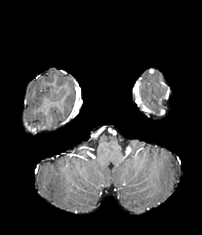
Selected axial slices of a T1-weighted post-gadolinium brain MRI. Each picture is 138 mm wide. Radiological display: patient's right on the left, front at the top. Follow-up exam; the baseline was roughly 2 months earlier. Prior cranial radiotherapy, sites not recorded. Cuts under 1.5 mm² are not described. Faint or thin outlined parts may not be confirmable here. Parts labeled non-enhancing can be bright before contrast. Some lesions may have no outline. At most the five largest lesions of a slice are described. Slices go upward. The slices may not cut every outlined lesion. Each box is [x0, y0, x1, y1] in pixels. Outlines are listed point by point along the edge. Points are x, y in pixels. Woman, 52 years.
Slice 1: Enhancing lesion in the left temporal region, 4 mm, box [149, 69, 154, 74].
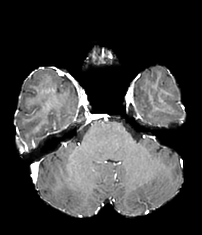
Slice 2: No metastasis is outlined at this level.
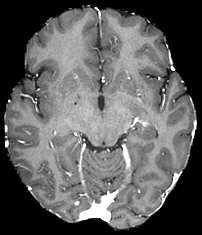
Slice 3: Enhancing metastasis near the tentorium on the right, 5 mm, box [74, 200, 80, 206].
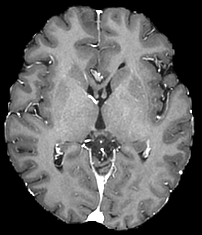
Slice 4: No metastasis recorded here.
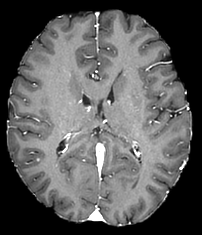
Slice 5: Enhancing lesion in the right temporoparietal region, 4 mm, box [36, 158, 41, 162].
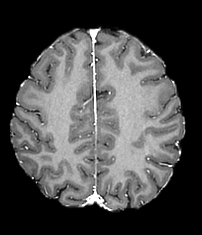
Slice 6: Faint lesion in the left frontoparietal region, 3 mm, box [157, 112, 160, 115].
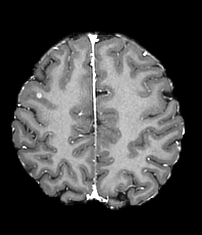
Slice 7: Enhancing nodule in the right frontal lobe, 5 × 5 mm, box [36, 92, 42, 99].
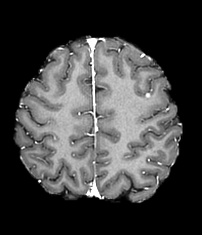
Slice 8: Metastasis in the left frontal lobe, 5 mm, box [146, 92, 151, 98].
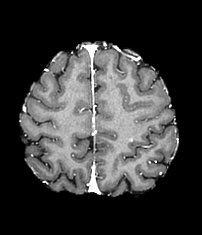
Slice 9: Enhancing metastasis in the left frontoparietal region, 4 mm, box [128, 138, 133, 143].
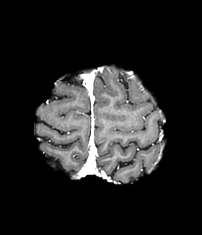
Slice 10: No metastasis recorded here.
- The exam shows seven outlined metastases, 0.20 mL in all.
- The largest by volume, 5 × 5 mm, is in the right frontal lobe.